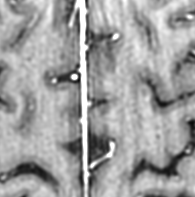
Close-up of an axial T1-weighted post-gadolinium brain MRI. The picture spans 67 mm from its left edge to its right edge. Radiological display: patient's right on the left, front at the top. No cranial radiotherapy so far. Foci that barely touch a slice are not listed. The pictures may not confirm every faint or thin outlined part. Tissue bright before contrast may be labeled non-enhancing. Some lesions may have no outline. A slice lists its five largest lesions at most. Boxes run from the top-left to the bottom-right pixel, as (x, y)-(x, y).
A metastasis, 2 mm, lies in the left frontal lobe. Position: box (146, 97)-(150, 102).